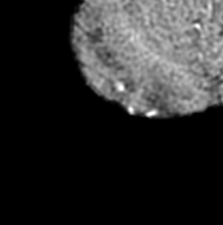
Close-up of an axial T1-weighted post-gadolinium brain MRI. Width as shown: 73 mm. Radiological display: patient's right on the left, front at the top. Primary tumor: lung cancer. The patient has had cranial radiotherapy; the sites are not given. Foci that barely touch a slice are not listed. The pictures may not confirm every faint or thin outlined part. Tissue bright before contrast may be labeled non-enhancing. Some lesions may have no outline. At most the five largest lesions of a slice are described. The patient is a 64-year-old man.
{"lesion 1": "metastasis in the right cerebellar hemisphere, 4 mm"}